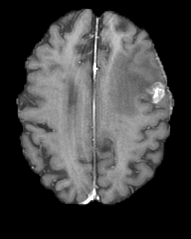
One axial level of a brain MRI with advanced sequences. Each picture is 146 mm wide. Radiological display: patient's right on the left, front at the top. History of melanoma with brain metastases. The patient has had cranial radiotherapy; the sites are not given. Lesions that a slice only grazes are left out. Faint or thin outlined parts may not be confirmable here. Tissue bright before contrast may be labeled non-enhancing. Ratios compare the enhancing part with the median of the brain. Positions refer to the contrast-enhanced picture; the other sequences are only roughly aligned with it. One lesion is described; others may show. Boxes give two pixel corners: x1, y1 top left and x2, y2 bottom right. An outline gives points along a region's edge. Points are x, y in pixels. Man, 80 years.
T1-weighted post-gadolinium image.
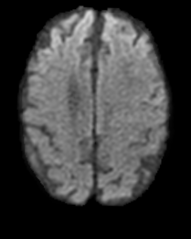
Diffusion-weighted image.
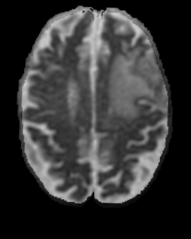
ADC map.
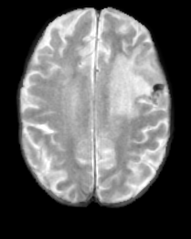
Susceptibility-weighted image.
A plaque-like enhancing deposit over the left frontal region measures 47 mm from end to end in three parts. Position: parts at box x1=146 y1=81 x2=166 y2=103 and outline 155,54 157,54 157,58 158,60 162,65 162,67 164,70 164,73 166,77 166,80 167,82 164,80 164,76 162,73 162,70 160,68 160,66 158,65 157,63 157,61 156,60 156,57 and outline 168,91 170,91 172,98 174,100 174,106 172,108 172,113 170,114 170,97. The ADC of the enhancing part is about 1.1 times that of brain.